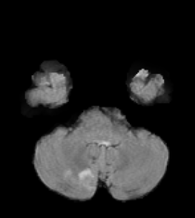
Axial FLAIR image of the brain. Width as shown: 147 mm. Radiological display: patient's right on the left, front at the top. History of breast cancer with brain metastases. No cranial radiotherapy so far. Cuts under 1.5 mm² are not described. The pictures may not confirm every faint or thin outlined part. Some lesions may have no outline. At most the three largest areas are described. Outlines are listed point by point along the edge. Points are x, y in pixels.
Bright signal of 14 × 9 mm, in keeping with edema, lies around a 10 × 7 mm lesion in the right cerebellar hemisphere. Extent of the bright signal: outline (84, 170) (91, 170) (96, 179) (93, 180) (89, 174) (86, 179) (83, 177) (80, 180) (80, 178) (78, 177) (78, 173). A further patch of bright signal, 6 × 5 mm, borders the same lesion. Extent of the bright signal: outline (87, 181) (91, 186) (90, 190) (84, 186) (87, 183).